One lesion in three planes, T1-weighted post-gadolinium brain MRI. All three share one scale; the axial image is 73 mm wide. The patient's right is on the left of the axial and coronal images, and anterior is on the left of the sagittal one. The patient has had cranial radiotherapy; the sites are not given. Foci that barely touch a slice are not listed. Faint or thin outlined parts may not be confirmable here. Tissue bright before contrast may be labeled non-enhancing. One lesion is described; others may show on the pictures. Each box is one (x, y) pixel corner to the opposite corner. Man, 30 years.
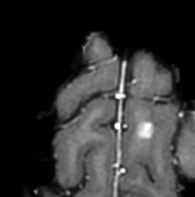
Axial: 8 × 7 mm, box (137, 122) to (154, 139).
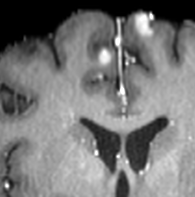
Coronal: 11 × 7 mm, box (135, 12) to (154, 37).
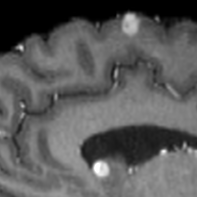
Sagittal: 10 × 8 mm, box (120, 12) to (141, 37).
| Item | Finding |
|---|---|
| Lesion | enhancing nodule in the left frontal lobe |
| Size | 8 × 7 mm axial, 9 mm high, 0.25 mL |